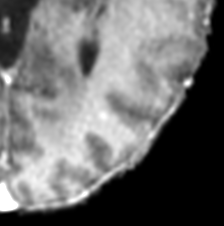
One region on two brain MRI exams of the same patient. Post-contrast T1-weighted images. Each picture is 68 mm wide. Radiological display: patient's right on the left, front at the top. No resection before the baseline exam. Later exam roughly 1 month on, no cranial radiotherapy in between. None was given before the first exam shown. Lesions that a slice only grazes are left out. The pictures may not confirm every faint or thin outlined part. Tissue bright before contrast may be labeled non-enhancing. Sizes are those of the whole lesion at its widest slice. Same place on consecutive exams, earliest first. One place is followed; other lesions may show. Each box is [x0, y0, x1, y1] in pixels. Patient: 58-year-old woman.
First exam: 4 mm, 0.01 mL, faint, box [98, 112, 110, 119].
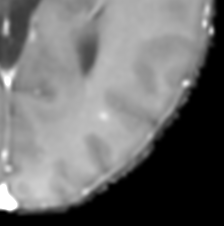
Second exam: 4 mm, 0.04 mL, faint, box [96, 110, 109, 123].
Findings: Target: a lesion in the left parieto-occipital region. On the second exam, it measures 4 mm against 4 mm before (volume 0.01 to 0.04 mL).